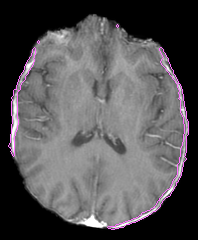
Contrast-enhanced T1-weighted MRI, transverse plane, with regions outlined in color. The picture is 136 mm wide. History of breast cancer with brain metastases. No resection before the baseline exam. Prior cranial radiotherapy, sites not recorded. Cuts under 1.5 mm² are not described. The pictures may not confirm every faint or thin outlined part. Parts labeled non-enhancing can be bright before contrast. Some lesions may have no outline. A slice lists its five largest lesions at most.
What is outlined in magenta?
Over the right cerebral hemisphere there is a sheet-like enhancing lesion, 75 mm long and up to 4 mm thick. A sheet-like enhancing lesion, 129 mm long and up to 5 mm thick, lies over the left cerebral hemisphere.